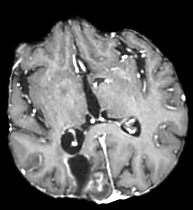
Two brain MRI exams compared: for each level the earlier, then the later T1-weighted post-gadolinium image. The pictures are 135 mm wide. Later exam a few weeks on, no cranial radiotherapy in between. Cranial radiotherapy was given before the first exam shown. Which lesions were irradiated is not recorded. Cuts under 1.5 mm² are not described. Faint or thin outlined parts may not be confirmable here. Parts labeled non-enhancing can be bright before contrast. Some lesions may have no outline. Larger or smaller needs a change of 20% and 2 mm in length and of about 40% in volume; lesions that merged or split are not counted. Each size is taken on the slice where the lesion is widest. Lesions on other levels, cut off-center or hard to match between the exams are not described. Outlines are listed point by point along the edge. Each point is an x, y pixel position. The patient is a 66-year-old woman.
Level 1, earlier: enhancing tissue at the cavity margin in the right parieto-occipital region, 37 mm, parts at outline (65, 154) (71, 155) (71, 157) (69, 157) (66, 160) (68, 162) (68, 165) (70, 167) (70, 172) (73, 177) (68, 173) (68, 170) (63, 162) (63, 156) and outline (73, 181) (76, 181) (76, 184) (74, 184) and outline (100, 174) (103, 174) (101, 181) (102, 183) (101, 191) (98, 191) (94, 188) (87, 189) (85, 191) (83, 190) (83, 187) (86, 184) (89, 177) (94, 182) (95, 179) (97, 179) (99, 177).
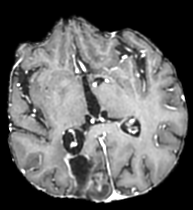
Level 1, later: the enhancement along the surgical cavity in the right parieto-occipital region has a volume of 1.7 mL, previously 1.9 mL, largest parts at outline (67, 154) (72, 156) (72, 158) (68, 161) (71, 165) (71, 171) (72, 172) (72, 174) (74, 176) (75, 176) (75, 178) (72, 178) (68, 174) (68, 170) (67, 169) (66, 164) (64, 161) and outline (90, 180) (92, 180) (92, 183) (91, 184) (91, 187) (89, 188) (87, 184) and outline (99, 185) (101, 185) (101, 191) (98, 190).
{"outlined metastases apart from tissue at the site of surgery": "0 earlier, 0 later", "their volume": "0 to 0 mL"}